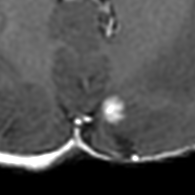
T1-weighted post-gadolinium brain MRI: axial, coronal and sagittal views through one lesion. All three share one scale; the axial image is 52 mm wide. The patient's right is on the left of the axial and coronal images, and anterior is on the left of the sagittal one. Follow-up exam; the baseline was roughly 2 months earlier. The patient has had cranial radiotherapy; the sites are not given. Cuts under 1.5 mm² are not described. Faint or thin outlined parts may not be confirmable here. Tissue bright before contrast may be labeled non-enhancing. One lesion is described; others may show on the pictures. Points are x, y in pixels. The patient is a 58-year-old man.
Axial: 9 × 7 mm, (111, 109).
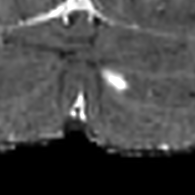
Coronal: 9 × 6 mm, (113, 80).
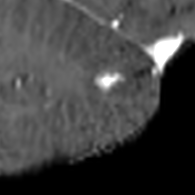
Sagittal: 9 × 6 mm, (104, 81).
Findings: The images show a metastasis in the left medial cerebellum. Overall size: 9 × 7 mm axially, 6 mm craniocaudally; volume 0.20 mL.